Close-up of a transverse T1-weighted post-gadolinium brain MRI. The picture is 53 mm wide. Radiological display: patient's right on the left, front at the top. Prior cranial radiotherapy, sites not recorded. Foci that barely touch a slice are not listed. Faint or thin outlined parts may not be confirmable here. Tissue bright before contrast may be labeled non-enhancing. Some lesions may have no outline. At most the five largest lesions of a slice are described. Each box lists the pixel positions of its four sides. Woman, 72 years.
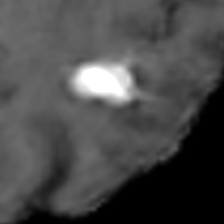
A metastatic lesion in the left parietal lobe measures 18 × 12 mm. Position: box left=67, top=58, right=139, bottom=104.